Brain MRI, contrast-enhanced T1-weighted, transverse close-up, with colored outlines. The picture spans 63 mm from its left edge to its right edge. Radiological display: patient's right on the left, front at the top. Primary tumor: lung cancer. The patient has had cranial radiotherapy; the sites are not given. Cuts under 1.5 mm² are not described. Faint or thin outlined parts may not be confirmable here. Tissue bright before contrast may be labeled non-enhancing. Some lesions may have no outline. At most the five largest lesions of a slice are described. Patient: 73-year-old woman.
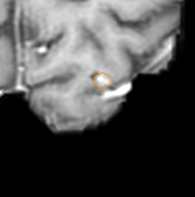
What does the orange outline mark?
In the left parietal lobe there is an enhancing metastasis, 5 × 5 mm.